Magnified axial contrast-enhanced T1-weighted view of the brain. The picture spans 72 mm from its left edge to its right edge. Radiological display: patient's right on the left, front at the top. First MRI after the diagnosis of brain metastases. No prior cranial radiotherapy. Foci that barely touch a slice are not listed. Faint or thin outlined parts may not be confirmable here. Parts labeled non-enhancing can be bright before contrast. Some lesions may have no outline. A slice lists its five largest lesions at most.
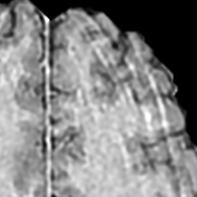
In the paramedian frontal region there is an enhancing lesion, 3 mm.